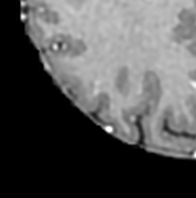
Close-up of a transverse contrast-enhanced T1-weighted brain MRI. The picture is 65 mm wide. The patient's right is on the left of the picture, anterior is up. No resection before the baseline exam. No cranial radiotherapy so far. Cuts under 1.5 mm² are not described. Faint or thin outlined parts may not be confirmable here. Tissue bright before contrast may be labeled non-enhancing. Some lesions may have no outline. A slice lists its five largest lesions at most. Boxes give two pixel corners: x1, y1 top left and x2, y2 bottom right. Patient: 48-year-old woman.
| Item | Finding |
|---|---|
| Lesion 1 | metastasis in the right parietal lobe, 2 mm; box x1=94 y1=91 x2=98 y2=96 |
| Lesion 2 | lesion in the right parieto-occipital region, 2 mm, faint; box x1=174 y1=111 x2=178 y2=117 |
| Lesion 3 | metastasis in the right parietal lobe, 3 mm in the part shown; box x1=193 y1=79 x2=195 y2=87 |